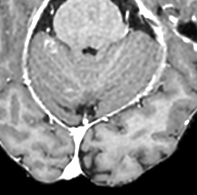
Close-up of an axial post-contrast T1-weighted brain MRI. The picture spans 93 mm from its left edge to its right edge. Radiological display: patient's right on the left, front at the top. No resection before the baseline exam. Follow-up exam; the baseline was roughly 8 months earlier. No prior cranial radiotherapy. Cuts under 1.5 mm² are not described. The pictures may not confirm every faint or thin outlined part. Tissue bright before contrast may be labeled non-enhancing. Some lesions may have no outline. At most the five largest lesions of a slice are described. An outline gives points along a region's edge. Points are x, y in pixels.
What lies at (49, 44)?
There is an enhancing nodule near the tentorium on the right, measuring 8 × 7 mm. It has a non-enhancing center.
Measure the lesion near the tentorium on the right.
About 8 × 7 mm.